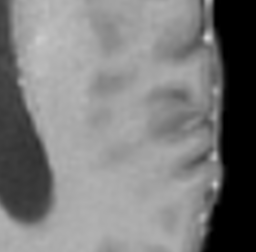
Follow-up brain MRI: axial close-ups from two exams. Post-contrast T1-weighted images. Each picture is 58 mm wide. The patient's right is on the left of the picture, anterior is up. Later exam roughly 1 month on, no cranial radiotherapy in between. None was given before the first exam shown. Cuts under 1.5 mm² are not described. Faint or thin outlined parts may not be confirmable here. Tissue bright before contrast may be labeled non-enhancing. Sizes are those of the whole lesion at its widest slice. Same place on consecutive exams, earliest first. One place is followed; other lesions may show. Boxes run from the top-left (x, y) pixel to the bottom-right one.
First exam: no lesion outlined at this place.
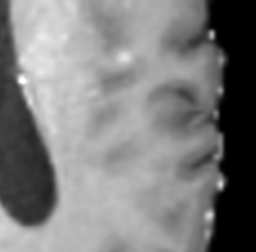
Second exam: 4 mm, 0.03 mL, box (117, 52) to (136, 61).
- A lesion in the left frontoparietal region is followed.
- On the second exam, it is new, measuring 4 mm.